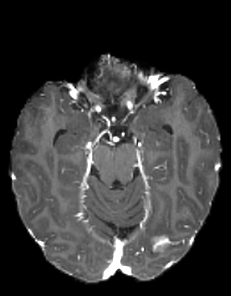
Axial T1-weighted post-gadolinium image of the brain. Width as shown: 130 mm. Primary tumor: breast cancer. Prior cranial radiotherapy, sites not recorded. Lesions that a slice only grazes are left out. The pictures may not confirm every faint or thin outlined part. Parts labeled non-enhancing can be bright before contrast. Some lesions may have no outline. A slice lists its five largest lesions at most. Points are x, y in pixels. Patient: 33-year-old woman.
Findings: Near the tentorium on the left there is an enhancing lesion, 13 × 11 mm. Position: (160, 243).
Impression: Enhancing metastasis near the tentorium on the left.